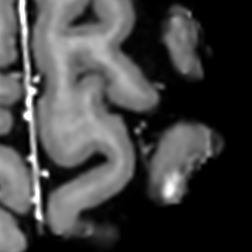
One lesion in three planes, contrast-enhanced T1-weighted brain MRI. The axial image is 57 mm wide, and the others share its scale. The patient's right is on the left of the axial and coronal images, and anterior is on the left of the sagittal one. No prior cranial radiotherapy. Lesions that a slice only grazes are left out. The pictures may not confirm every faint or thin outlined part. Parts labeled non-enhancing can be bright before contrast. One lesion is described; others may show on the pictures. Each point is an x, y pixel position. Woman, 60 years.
Axial: 7 × 4 mm, (171, 183).
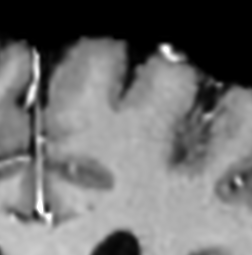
Coronal: 6 × 3 mm, (166, 50).
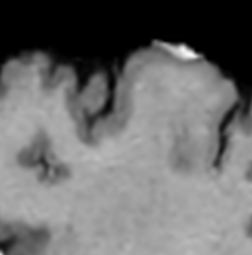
Sagittal: 10 × 4 mm, (183, 52).
Findings: The images show an enhancing metastasis at the surface of the left frontal region. It measures 7 × 4 mm in the axial plane and 4 mm in total height, with a volume of 0.07 mL.